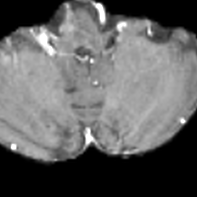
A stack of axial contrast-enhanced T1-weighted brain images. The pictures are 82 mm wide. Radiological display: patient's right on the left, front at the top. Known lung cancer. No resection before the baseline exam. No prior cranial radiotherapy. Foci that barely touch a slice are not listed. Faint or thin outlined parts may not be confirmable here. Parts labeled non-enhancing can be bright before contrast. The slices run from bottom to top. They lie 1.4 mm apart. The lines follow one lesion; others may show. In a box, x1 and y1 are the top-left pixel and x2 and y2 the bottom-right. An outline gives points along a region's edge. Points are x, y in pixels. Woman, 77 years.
Slice 1: the lesion has no outline here.
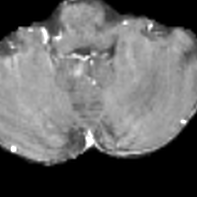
Slice 2: 6 × 4 mm, outline 78,64 84,66 84,71 78,77 74,77 73,68.
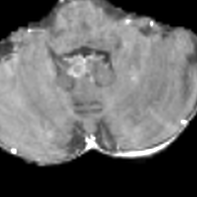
Slice 3: 8 × 6 mm, with a non-enhancing core, outline 75,63 84,64 87,72 80,77 67,75 68,68.
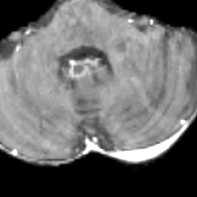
Slice 4: 10 × 9 mm, with a non-enhancing core, outline 75,58 79,58 82,63 90,67 90,75 80,77 75,80 68,74 68,67.
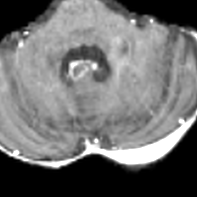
Slice 5: 10 × 9 mm, with a non-enhancing core, outline 78,59 85,60 90,70 80,80 73,81 68,75 68,65.
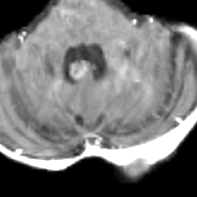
Slice 6: 9 × 8 mm, outline 77,60 82,65 87,66 89,71 83,77 74,80 68,72 71,69 70,65.
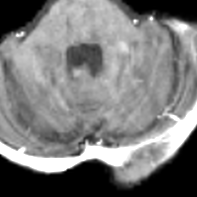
Slice 7: 4 mm, box x1=73 y1=68 x2=80 y2=77.
{"lesion": "enhancing nodule in the cerebellum near the midline", "size": "10 × 9 mm axial, 8 mm high, 0.29 mL", "non-enhancing core": "18%"}